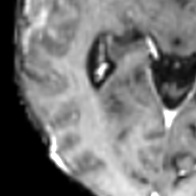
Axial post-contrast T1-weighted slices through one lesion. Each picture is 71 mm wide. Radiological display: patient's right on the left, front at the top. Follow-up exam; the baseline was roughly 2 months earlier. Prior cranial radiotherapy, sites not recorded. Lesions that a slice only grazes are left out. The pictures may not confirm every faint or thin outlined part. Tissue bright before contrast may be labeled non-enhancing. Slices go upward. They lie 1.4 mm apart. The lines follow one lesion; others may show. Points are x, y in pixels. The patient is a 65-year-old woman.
Slice 1: the lesion has no outline here.
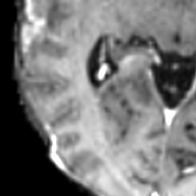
Slice 2: 3 mm, (127, 59).
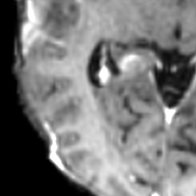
Slice 3: 9 × 7 mm, (128, 61).
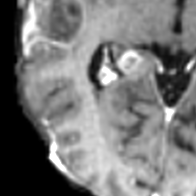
Slice 4: 10 × 9 mm, with a non-enhancing core, (130, 60).
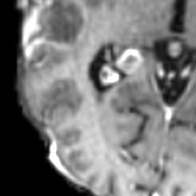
Slice 5: 10 × 10 mm, with a non-enhancing core, (130, 60).
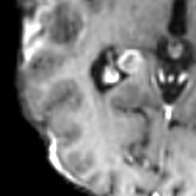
Slice 6: 10 × 10 mm, with a non-enhancing core, (131, 60).
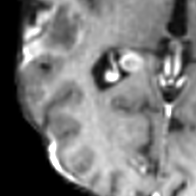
Slice 7: 9 × 8 mm, (130, 61).
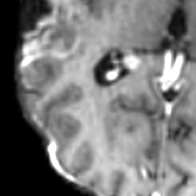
Slice 8: 7 × 6 mm, (132, 62).
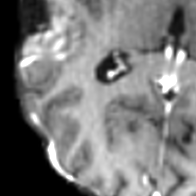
Slice 9: the lesion has no outline here.
Findings: There is an enhancing nodule in the right cerebral hemisphere. Overall size: 10 × 10 mm axially, 10 mm craniocaudally; volume 0.44 mL. The non-enhancing core makes up 11% of its volume.